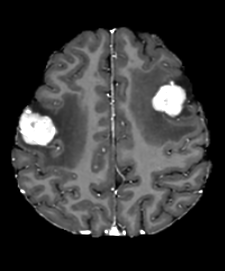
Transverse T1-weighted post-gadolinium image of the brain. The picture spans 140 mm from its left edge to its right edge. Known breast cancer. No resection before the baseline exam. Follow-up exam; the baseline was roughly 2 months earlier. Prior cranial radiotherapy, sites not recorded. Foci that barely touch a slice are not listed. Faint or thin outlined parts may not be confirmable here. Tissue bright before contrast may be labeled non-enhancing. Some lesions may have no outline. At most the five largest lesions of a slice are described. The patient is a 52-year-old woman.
- Two lesions are outlined on this slice.
- There is an enhancing metastasis in the right frontoparietal region, measuring 27 × 22 mm. A small part of it does not enhance.
- An enhancing metastasis in the left frontal lobe measures 23 × 22 mm.